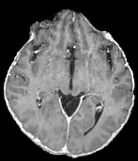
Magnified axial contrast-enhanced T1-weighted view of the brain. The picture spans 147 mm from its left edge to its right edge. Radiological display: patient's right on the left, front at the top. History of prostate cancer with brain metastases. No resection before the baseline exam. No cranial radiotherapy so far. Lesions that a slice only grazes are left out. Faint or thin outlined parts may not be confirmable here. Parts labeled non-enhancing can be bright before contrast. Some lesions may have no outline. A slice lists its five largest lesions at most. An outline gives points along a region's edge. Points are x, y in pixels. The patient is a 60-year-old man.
- A sheet-like enhancing lesion on both sides of the midline measures 145 mm from end to end in four parts. Location in the picture: largest parts at (5, 90) and (115, 132) and outline 114,40 116,40 122,50 125,53 127,58 128,65 130,66 134,74 134,83 135,86 134,87 134,91 132,92 132,87 130,84 130,81 131,80 130,71 128,70 128,68 126,65 126,61 125,60 125,58 123,57 122,53.